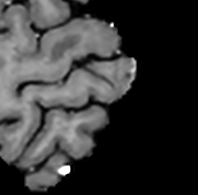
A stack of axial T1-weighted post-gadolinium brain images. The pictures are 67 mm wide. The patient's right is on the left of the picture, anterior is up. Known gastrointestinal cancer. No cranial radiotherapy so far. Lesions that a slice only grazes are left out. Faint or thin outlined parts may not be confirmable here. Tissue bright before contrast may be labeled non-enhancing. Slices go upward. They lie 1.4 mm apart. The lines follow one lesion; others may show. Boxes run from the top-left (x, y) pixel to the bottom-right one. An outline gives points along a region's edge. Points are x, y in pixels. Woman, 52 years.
Slice 1: the lesion has no outline here.
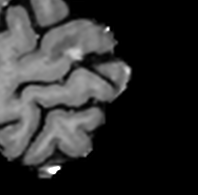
Slice 2: 6 × 5 mm, outline 69,46 83,49 83,56 79,62 63,53.
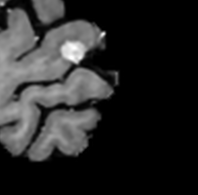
Slice 3: 9 × 8 mm, outline 64,41 80,41 86,47 79,63 64,61 59,50.
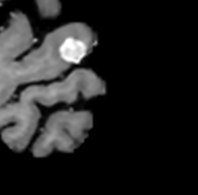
Slice 4: 10 × 9 mm, outline 68,37 78,39 87,46 87,54 77,64 63,61 58,53 60,45.
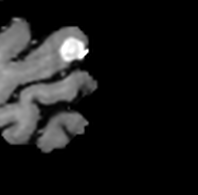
Slice 5: 10 × 9 mm, outline 66,37 78,37 84,43 87,50 81,60 73,62 60,60 59,48.
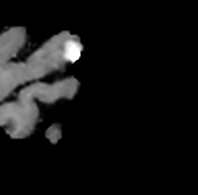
Slice 6: 8 × 7 mm, outline 68,39 83,47 76,61 69,62 64,57 64,43.
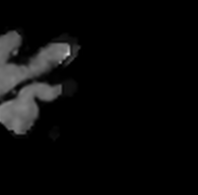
Slice 7: 2 mm, box (67, 49) to (70, 55).
- There is a metastasis in the left frontoparietal region.
- Overall size: 10 × 9 mm axially, 8 mm craniocaudally; volume 0.33 mL.